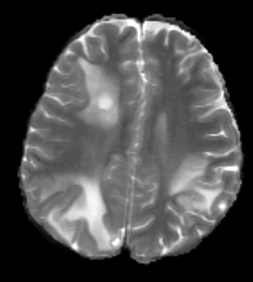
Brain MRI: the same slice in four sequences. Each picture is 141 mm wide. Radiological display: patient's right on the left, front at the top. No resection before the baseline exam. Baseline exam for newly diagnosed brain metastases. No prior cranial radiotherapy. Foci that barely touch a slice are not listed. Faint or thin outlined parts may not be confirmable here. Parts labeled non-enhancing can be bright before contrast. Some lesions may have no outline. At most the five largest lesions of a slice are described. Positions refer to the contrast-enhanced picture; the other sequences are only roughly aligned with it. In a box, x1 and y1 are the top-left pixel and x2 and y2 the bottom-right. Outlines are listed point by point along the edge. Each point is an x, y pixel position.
T2-weighted image.
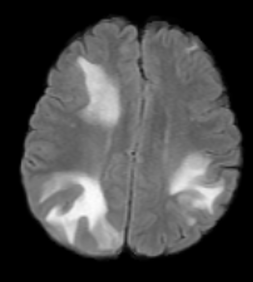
FLAIR image.
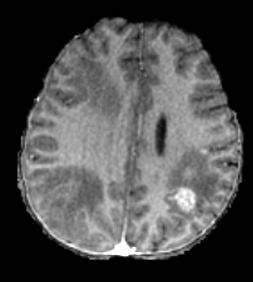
Post-contrast T1-weighted image.
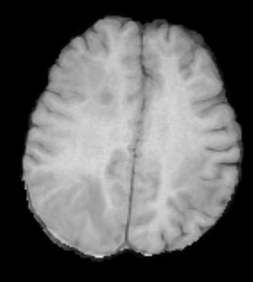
Pre-contrast T1-weighted image.
- Three lesions are outlined on this slice.
- An enhancing metastasis in the left parietal lobe measures 15 × 13 mm. T2/FLAIR-bright signal around it, in keeping with edema, spans 35 × 30 mm. Location in the picture: outline 180,188 192,189 197,195 195,208 189,213 182,211 173,197.
- In the left frontoparietal region there is an enhancing nodule, 2 mm. The bright T2/FLAIR signal around it joins that of the neighboring lesion. Position: box x1=188 y1=172 x2=191 y2=175.
- An enhancing nodule, 5 mm, lies in the left frontoparietal region. It shares the same area of edema. Location in the picture: box x1=201 y1=148 x2=208 y2=155.